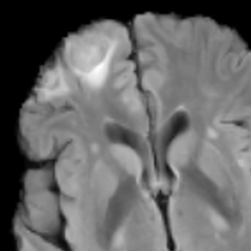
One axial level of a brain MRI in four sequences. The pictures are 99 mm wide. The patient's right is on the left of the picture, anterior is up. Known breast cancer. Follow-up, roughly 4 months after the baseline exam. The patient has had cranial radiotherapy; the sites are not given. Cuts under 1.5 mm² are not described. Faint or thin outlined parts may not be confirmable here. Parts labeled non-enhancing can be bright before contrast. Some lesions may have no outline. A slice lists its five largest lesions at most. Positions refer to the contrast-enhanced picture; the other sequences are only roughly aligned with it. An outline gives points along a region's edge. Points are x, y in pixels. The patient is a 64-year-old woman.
T2 FLAIR image.
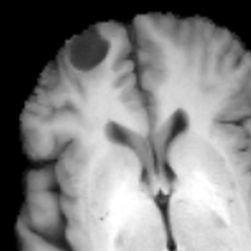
Unenhanced T1-weighted image.
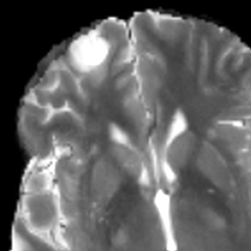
T2-weighted image.
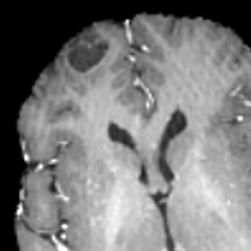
T1-weighted post-gadolinium image.
Findings: A largely non-enhancing lesion in the right frontal lobe measures 20 × 15 mm. Surrounding edema measures 24 × 22 mm on this slice. Location in the picture: outline 90,32 106,37 112,51 96,72 90,76 78,76 67,70 67,48.
Impression: Largely non-enhancing lesion in the right frontal lobe.